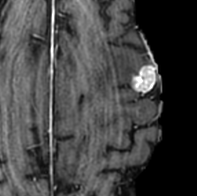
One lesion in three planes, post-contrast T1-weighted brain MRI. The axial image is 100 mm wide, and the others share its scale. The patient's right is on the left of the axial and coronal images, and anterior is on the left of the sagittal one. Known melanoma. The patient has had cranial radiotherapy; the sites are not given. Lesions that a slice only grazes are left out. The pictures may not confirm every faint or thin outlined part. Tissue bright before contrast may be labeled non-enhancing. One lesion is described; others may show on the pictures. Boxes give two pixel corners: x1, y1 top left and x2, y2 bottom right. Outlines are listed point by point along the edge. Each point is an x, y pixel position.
Axial: 42 mm from end to end in three parts, parts at outline 140,34 143,34 147,40 147,44 154,55 154,60 162,77 162,82 157,83 151,92 144,95 140,92 135,92 132,88 132,74 135,75 143,63 151,63 150,58 145,53 145,47 and box x1=159 y1=105 x2=162 y2=113 and box x1=161 y1=84 x2=162 y2=91.
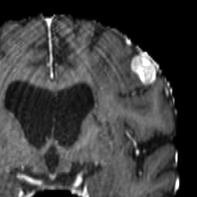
Coronal: 33 mm from end to end in two parts, parts at box x1=130 y1=48 x2=162 y2=85 and outline 164,78 169,81 169,87 173,89 172,93 175,102 172,102 172,99 169,93 169,89 165,84.
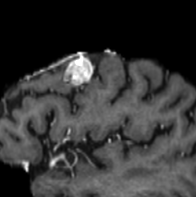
Sagittal: 49 mm from end to end in two parts, parts at outline 79,52 85,52 86,56 92,61 92,64 95,68 91,80 87,84 71,85 68,81 62,80 63,70 68,65 68,62 62,63 59,67 53,67 50,71 47,70 25,81 27,75 32,75 37,70 42,70 44,67 48,67 51,63 58,62 63,60 66,56 71,56 74,53 and box x1=104 y1=49 x2=117 y2=56.
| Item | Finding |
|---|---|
| Lesion | plaque-like enhancing deposit over the left frontal region |
| Size | 42 mm in the axial plane and 38 mm in height, 3.0 mL |